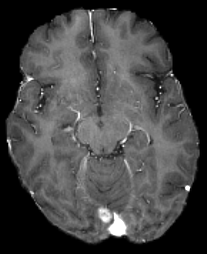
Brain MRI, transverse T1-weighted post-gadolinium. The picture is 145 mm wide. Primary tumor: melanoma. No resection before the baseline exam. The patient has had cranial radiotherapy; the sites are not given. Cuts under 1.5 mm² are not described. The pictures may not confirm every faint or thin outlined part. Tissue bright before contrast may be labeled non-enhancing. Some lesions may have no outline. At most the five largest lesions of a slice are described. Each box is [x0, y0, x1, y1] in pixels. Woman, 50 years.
- A metastatic lesion, 13 × 10 mm, lies near the tentorium on the right. Position: box [97, 207, 111, 223].